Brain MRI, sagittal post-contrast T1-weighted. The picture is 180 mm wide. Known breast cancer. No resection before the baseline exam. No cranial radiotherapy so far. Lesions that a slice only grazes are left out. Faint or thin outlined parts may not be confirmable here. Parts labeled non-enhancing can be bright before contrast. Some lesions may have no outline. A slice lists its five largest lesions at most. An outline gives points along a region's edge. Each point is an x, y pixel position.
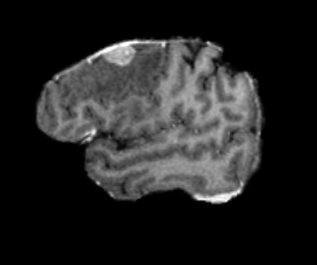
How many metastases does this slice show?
One: 45 × 15 mm in the right frontal lobe.
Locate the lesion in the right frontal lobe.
Outline (130, 39) (162, 39) (163, 43) (145, 43) (142, 46) (133, 46) (135, 57) (128, 67) (118, 67) (116, 64) (110, 63) (103, 54) (96, 58) (91, 64) (86, 62) (90, 55) (95, 54) (103, 48) (114, 45) (115, 43) (128, 42).